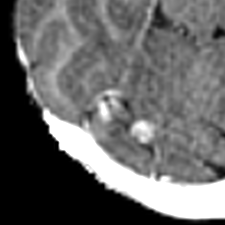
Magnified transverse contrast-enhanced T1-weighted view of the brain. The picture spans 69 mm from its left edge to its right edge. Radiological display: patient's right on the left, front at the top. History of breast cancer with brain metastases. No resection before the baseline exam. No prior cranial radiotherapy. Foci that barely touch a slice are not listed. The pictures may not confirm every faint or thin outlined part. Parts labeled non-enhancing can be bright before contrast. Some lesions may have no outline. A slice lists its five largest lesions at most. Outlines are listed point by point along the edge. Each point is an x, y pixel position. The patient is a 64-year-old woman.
Findings: Near the tentorium on the right there is an enhancing lesion, 9 × 8 mm. Location in the picture: outline 137,120 148,120 157,124 154,141 143,144 132,136 132,124.
Impression: Enhancing lesion near the tentorium on the right.